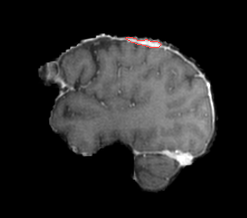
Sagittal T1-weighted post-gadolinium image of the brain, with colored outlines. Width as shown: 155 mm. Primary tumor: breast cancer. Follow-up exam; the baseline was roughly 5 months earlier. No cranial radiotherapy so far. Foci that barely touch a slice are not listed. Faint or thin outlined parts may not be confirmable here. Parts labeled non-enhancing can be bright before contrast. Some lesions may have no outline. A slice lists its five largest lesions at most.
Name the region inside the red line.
There is a sheet-like enhancing lesion over the left frontoparietal region, measuring 22 mm long and up to 4 mm thick.